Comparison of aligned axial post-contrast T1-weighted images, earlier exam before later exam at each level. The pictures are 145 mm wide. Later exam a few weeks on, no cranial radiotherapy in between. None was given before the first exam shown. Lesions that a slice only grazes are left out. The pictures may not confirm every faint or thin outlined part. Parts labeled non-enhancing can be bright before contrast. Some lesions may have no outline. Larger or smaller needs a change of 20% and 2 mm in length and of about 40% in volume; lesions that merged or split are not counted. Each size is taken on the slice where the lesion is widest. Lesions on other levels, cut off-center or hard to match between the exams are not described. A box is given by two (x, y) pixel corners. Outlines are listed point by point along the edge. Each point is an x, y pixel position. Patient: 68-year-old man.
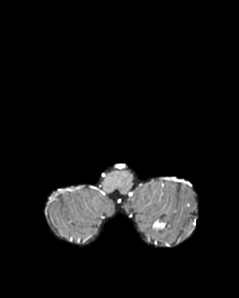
Level 1, earlier: lesion in the left cerebellar hemisphere, 16 mm, outline (168, 214) (175, 216) (177, 221) (174, 230) (167, 236) (160, 235) (156, 226) (153, 231) (152, 224) (154, 220) (163, 218).
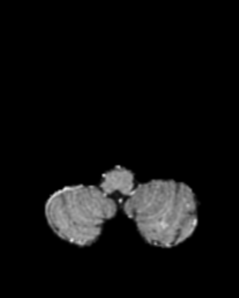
Level 1, later: the lesion in the left cerebellar hemisphere measures 13 mm, previously 16 mm (volume 0.70 to 0.83 mL), outline (166, 218) (171, 219) (174, 222) (174, 226) (169, 231) (161, 231) (157, 224).
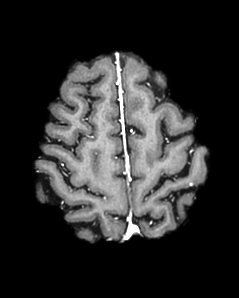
Level 2, earlier: lesion in the left frontoparietal region, 3 mm, box (189, 182)-(193, 187).
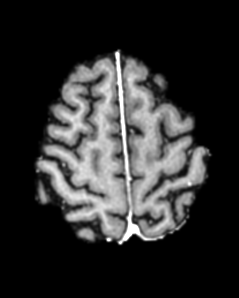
Level 2, later: the lesion in the left frontoparietal region has a volume of 0.02 mL, previously 0.01 mL, box (188, 181)-(192, 186).
{"lesions described": 2}